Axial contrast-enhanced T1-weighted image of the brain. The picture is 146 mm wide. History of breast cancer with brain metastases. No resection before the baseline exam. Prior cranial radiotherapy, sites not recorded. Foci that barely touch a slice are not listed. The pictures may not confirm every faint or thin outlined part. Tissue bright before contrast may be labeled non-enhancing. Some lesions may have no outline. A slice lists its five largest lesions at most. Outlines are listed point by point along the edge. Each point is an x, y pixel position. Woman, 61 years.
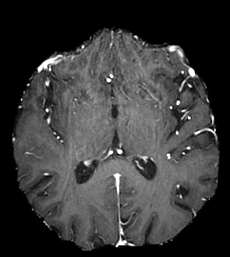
- Over the left frontal region there is a thin, surface-based enhancing metastasis, 12 mm long and up to 4 mm thick. Position: outline 169,45 178,46 178,48 183,52 184,58 180,58 176,52 170,52 168,50.